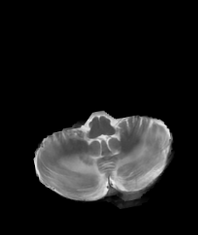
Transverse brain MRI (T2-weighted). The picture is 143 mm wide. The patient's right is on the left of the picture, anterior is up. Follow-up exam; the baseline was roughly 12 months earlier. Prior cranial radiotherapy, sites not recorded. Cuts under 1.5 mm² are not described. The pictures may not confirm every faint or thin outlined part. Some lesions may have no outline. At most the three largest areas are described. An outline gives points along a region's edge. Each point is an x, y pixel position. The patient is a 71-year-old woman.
Findings: Bright signal of 81 × 39 mm, edema or treatment change, joins four lesions; the largest, 15 × 9 mm, lies in the right cerebellar hemisphere. Extent of the bright signal: outline (150, 125) (154, 125) (155, 130) (152, 130) (150, 133) (155, 136) (162, 147) (162, 155) (154, 172) (140, 172) (131, 165) (121, 171) (102, 174) (97, 181) (88, 181) (76, 188) (62, 184) (55, 179) (52, 165) (59, 156) (68, 153) (101, 154) (104, 165) (108, 167) (115, 158) (129, 153) (133, 146) (140, 141) (140, 132), with a gap at outline (148, 151) (152, 153) (154, 152) (153, 164) (148, 164) (145, 160) (146, 153) and outline (58, 163) (60, 164) (70, 163) (74, 165) (76, 172) (73, 174) (73, 176) (69, 176) (67, 174) (65, 168) (64, 167) (60, 169) (57, 166).
Impression: Perilesional edema.